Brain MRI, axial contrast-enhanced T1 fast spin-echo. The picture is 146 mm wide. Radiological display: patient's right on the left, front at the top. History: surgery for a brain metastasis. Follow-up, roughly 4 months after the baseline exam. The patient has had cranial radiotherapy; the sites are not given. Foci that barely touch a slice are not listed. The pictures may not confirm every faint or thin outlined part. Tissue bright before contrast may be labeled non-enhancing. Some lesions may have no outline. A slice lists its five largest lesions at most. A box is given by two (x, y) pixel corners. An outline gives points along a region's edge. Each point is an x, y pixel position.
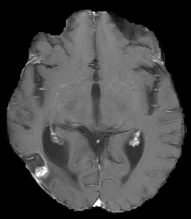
- There is a surgical cavity in the right cerebral hemisphere, 22 × 16 mm on this slice. Position: box (20, 152)-(45, 173).
- There is enhancement along the surgical cavity in the right cerebral hemisphere, measuring 24 × 15 mm in three parts. Position: parts at box (30, 156)-(34, 159) and outline (37, 151) (39, 151) (40, 153) (43, 154) (44, 157) (46, 158) (46, 160) (48, 162) (48, 166) (51, 170) (50, 175) (47, 178) (44, 178) (43, 177) (36, 177) (34, 174) (34, 168) (36, 166) (39, 166) (40, 171) (41, 172) (42, 172) (43, 171) (42, 166) (43, 166) (45, 163) and box (38, 178)-(41, 182).